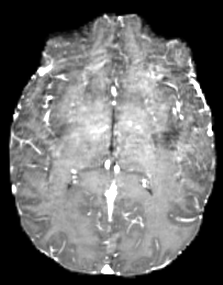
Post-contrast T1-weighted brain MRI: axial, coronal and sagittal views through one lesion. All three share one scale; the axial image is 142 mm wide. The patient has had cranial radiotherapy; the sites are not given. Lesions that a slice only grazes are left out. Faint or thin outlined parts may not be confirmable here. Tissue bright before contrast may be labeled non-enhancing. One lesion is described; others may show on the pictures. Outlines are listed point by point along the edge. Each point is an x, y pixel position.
Axial: 7 × 6 mm, outline 150,64 158,65 159,70 152,73 149,70.
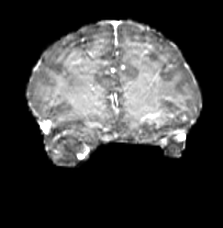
Coronal: 8 × 5 mm, outline 149,121 159,122 159,128 154,129 149,125.
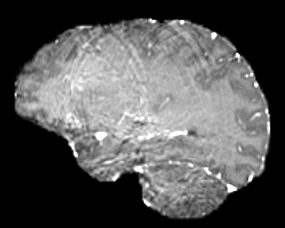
Sagittal: 7 × 6 mm, outline 65,121 72,121 72,124 74,125 74,128 66,129.
- The images show an enhancing lesion in the left frontal lobe.
- Overall size: 7 × 6 mm axially, 5 mm craniocaudally; volume 0.12 mL.